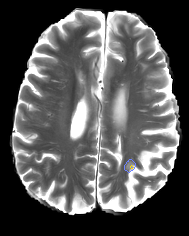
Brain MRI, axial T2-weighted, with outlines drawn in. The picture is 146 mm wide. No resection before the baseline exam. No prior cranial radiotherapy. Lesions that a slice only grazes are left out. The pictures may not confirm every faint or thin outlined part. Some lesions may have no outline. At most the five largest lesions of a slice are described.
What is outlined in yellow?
There is a metastasis in the left parietal lobe, measuring 2 mm.
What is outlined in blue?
Edema, covering 0.5 cm² of this slice.